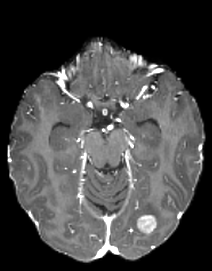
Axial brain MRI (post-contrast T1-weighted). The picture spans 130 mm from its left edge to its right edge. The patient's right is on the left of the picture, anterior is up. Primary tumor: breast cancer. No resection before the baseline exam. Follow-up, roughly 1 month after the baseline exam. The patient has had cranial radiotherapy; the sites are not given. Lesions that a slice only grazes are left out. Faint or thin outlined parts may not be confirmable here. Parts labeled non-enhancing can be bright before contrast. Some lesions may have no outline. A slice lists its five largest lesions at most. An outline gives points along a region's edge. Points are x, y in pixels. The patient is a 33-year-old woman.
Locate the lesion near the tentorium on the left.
Outline (142, 215) (154, 215) (157, 219) (157, 227) (152, 233) (143, 233) (137, 228) (138, 217).
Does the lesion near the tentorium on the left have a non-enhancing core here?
No non-enhancing core is outlined in it.